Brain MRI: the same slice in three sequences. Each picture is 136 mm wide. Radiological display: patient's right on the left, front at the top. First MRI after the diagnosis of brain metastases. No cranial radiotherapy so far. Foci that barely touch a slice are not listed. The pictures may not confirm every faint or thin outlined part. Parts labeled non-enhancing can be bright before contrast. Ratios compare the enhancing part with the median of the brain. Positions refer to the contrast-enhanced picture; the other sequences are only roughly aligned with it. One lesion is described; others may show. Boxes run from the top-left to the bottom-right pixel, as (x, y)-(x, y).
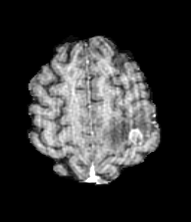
T1-weighted post-gadolinium image.
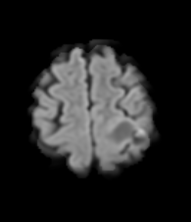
Diffusion-weighted image.
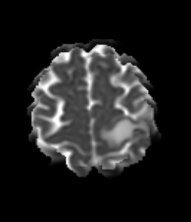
ADC map.
- There is a metastatic lesion in the left frontoparietal region, measuring 13 × 12 mm. It has a non-enhancing center. Position: box (128, 128)-(144, 145).
- The ADC of the enhancing part is about 1.1 times that of brain.